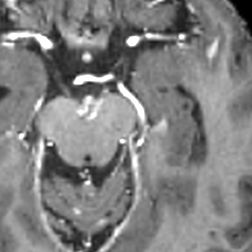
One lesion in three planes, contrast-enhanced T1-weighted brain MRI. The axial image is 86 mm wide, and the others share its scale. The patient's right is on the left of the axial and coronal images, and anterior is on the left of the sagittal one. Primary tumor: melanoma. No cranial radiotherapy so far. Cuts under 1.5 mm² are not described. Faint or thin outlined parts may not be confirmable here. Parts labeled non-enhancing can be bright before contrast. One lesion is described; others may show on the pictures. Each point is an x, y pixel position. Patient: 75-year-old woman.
Axial: 10 × 9 mm, (90, 107).
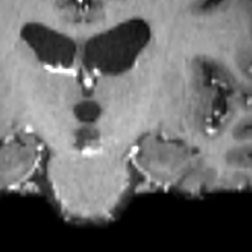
Coronal: 8 × 4 mm, (86, 150).
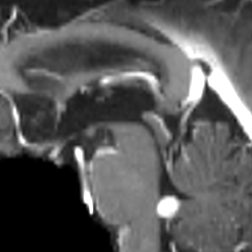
Sagittal: 9 × 5 mm, (100, 150).
{"lesion": "enhancing nodule near the midline", "size": "10 × 9 mm axial, 4 mm high, 0.13 mL"}